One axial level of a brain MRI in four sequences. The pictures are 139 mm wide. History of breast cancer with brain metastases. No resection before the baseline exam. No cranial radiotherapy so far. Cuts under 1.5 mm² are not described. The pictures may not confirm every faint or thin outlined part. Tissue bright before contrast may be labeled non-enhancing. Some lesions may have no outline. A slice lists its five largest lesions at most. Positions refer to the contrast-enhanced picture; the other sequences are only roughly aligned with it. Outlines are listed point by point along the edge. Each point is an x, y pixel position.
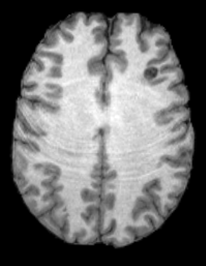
Pre-contrast T1-weighted image.
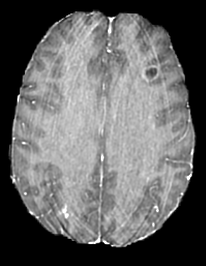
Contrast-enhanced T1-weighted image.
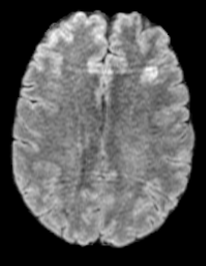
FLAIR image.
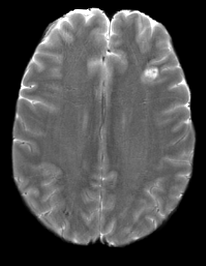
T2-weighted image.
Findings: In the left frontal lobe there is a faint lesion, 13 × 11 mm. Bright T2/FLAIR signal (edema) of 12 × 7 mm is outlined beside it. Location in the picture: outline (149, 65) (155, 65) (159, 68) (159, 77) (156, 80) (147, 83) (142, 79) (141, 73) (142, 69).
Impression: Lesion in the left frontal lobe.